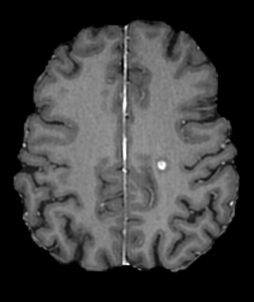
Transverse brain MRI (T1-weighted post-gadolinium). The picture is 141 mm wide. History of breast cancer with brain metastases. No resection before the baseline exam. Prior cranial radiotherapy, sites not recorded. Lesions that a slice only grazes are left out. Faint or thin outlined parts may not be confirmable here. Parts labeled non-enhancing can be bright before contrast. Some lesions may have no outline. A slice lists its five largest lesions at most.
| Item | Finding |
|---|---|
| Lesion 1 | enhancing lesion in the left frontoparietal region, 6 × 6 mm |